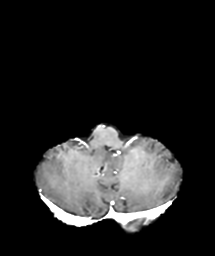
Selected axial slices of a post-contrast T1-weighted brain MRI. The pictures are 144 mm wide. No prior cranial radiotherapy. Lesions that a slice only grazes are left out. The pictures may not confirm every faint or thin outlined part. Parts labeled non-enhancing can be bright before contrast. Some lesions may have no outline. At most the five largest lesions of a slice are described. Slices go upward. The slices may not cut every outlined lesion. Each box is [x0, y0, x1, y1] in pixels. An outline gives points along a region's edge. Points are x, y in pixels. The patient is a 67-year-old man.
Slice 1: No lesion marked on this slice.
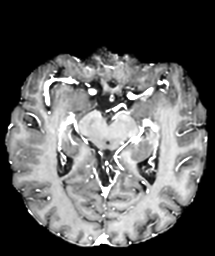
Slice 2: No metastasis is outlined at this level.
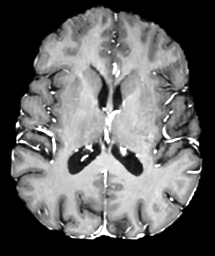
Slice 3: No metastasis is outlined at this level.
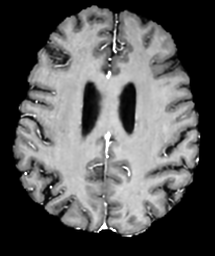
Slice 4: No metastasis recorded here.
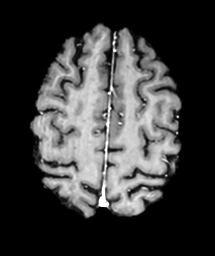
Slice 5: No metastasis recorded here.
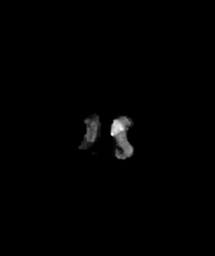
Slice 6: Enhancing nodule in the left frontal region, 10 × 9 mm.
One metastasis of 10 × 9 mm (0.35 mL) lies in the left frontal region.